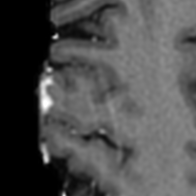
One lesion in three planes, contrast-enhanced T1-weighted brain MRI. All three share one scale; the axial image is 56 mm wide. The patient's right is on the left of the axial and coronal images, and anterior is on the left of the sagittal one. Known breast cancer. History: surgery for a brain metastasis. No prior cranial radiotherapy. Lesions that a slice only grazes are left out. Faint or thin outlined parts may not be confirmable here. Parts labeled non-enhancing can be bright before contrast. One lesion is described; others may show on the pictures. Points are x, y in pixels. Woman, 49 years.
Axial: 9 × 5 mm, (46, 101).
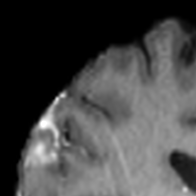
Coronal: 7 × 4 mm, (48, 124).
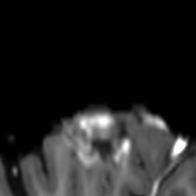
Sagittal: 9 × 5 mm, (102, 120).
There is enhancement along the surgical cavity in the right frontoparietal region. It extends over 9 mm in the axial plane and 7 mm in height; volume 0.08 mL.